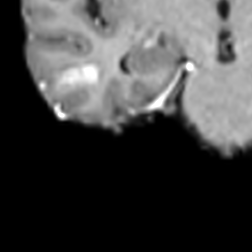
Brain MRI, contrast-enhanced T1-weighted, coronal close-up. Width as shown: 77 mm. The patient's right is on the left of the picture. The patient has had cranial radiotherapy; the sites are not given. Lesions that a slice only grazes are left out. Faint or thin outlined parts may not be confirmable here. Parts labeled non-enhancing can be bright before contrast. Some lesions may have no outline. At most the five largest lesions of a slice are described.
{"lesion 1": "lesion in the right temporal lobe, 18 × 14 mm, with a part labeled non-enhancing"}